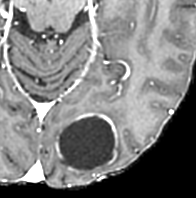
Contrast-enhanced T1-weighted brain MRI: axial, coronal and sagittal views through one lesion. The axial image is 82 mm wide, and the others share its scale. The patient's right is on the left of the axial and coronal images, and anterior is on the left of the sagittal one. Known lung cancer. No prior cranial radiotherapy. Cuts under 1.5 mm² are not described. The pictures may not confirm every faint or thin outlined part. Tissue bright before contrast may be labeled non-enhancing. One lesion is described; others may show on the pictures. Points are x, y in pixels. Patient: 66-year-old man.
Axial: 29 × 27 mm, (87, 142).
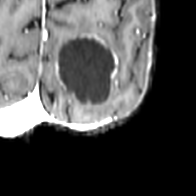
Coronal: 31 × 28 mm, faint, (86, 67).
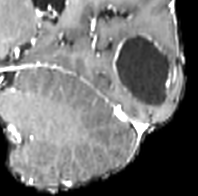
Sagittal: 33 × 26 mm, faint, (144, 71).
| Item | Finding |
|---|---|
| Lesion | largely non-enhancing lesion in the left cerebral hemisphere |
| Size | 29 × 27 mm axial, 31 mm high, 11 mL |
| Non-enhancing core | 69% |